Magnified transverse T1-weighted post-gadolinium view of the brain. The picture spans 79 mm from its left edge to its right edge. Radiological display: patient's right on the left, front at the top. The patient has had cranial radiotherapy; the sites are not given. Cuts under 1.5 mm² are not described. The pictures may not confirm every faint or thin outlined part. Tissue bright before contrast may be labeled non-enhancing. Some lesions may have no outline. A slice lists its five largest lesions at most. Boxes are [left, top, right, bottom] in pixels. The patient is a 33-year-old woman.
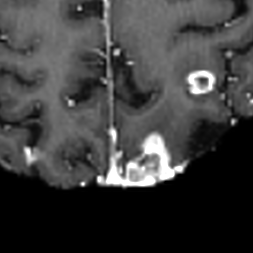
- An enhancing lesion in the right parietal lobe measures 8 × 7 mm. In the picture: box [24, 147, 46, 167].
- In the left parieto-occipital region there is an enhancing metastasis, 18 × 14 mm. It has a non-enhancing center. Position: box [127, 131, 172, 185].
- There is an enhancing metastasis in the left parietal lobe, measuring 10 × 9 mm. Its center does not enhance. Position: box [187, 71, 216, 96].